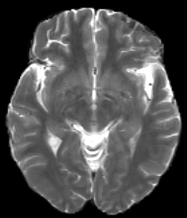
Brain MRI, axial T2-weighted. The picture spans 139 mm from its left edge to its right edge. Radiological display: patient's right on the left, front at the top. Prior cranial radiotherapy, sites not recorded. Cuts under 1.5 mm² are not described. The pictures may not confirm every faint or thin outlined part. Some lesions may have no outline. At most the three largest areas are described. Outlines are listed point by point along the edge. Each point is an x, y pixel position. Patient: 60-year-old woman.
Findings: Bright signal of 15 × 6 mm, edema or treatment change, borders a 10 × 10 mm lesion in the right cerebral hemisphere. Extent of the bright signal: outline 44,133 47,133 49,135 48,137 48,141 50,142 51,145 53,145 52,147 55,151 53,152 49,151 47,146 45,145.
Impression: Perilesional edema or treatment change.